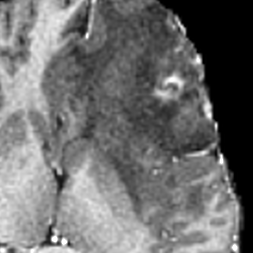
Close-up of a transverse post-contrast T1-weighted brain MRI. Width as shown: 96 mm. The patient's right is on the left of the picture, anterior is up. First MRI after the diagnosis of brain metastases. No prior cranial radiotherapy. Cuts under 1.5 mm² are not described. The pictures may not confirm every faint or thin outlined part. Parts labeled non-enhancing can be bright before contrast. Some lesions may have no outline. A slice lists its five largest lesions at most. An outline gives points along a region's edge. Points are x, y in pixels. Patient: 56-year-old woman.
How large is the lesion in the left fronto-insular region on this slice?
About 14 × 11 mm.
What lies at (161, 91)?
In the left fronto-insular region there is enhancement along the surgical cavity, 14 × 11 mm.